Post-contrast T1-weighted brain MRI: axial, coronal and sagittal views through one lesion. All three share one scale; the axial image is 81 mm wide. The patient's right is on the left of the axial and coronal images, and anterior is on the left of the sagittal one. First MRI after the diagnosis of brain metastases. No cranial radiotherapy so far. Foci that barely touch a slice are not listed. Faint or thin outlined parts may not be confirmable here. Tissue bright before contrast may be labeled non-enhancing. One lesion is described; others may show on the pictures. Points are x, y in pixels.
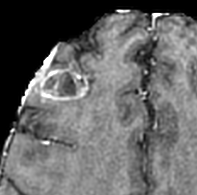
Axial: 22 mm long and up to 6 mm thick, (81, 80).
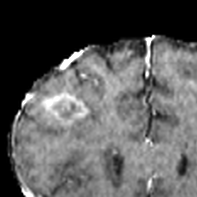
Coronal: 21 × 14 mm, (66, 109).
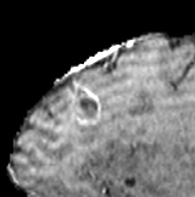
Sagittal: 20 × 13 mm in two parts, parts at (77, 95) and (75, 82).
Findings: The images show enhancement along the surgical cavity in the right frontal lobe. It extends over 22 mm in the axial plane and 18 mm in height; volume 1.9 mL.